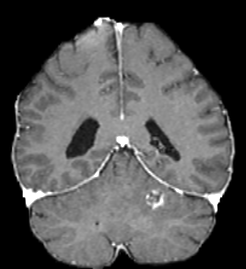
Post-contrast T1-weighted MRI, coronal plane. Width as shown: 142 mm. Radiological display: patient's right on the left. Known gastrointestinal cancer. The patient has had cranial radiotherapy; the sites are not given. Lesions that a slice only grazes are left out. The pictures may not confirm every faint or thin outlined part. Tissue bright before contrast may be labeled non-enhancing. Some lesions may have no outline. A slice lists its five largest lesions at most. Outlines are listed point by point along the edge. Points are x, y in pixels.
Findings: A resection cavity of 9 × 5 mm lies in the left cerebellar hemisphere. Position: parts at outline 149,205 152,209 156,209 161,205 164,209 162,210 161,213 154,213 150,211 and outline 150,193 153,193 155,196 159,196 160,197 159,199 159,203 156,203 156,201 153,197 150,197. Enhancing tissue at the cavity margin in the left posterior fossa measures 13 mm long and up to 5 mm thick. Location in the picture: outline 151,188 161,188 166,193 165,205 162,205 157,209 151,209 151,207 146,204 145,193 149,193 151,197 155,197 157,203 159,202 159,197 154,196 150,192.
Impression: Enhancing tissue at the cavity margin in the left posterior fossa.